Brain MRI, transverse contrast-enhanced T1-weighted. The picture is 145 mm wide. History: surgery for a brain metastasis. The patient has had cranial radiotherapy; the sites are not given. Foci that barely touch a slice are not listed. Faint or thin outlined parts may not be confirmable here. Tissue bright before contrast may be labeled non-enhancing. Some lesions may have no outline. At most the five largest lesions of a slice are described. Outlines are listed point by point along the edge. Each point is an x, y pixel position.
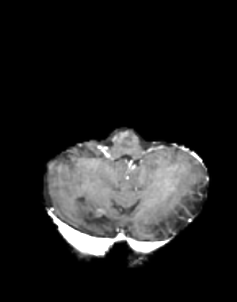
There is a surgical cavity in the right cerebellar hemisphere, 28 × 14 mm on this slice. Position: outline 82,195 85,196 86,201 92,203 94,207 82,206 81,209 86,214 89,211 94,211 96,217 99,217 102,214 107,215 111,221 114,222 114,225 110,222 108,223 108,226 104,225 103,228 96,226 95,224 86,225 81,218 83,215 81,214 80,208 76,202 76,199. Enhancement along the surgical cavity, 9 × 7 mm, lies over the right cerebellar hemisphere. Its enhancement is faint at this level. Location in the picture: outline 95,206 106,210 107,215 104,214 100,217 96,217.